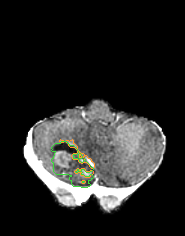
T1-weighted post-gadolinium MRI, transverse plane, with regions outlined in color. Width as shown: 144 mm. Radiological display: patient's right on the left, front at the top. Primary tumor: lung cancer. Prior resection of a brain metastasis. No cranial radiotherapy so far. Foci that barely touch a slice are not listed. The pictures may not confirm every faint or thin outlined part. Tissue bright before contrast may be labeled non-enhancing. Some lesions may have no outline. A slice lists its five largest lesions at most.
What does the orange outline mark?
In the right cerebellar hemisphere there is enhancing tissue at the cavity margin, 38 × 16 mm in five parts.
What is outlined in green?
There is a surgical cavity in the right cerebellar hemisphere, 42 × 25 mm on this slice.